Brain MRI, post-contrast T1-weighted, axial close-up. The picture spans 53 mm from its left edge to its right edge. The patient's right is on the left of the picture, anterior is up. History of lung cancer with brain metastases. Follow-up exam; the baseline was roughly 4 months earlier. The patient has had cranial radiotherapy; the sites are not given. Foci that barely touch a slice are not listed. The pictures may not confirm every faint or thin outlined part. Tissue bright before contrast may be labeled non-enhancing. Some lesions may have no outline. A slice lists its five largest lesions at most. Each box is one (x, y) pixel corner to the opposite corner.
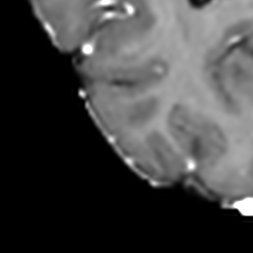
- An enhancing metastasis in the right parieto-occipital region measures 3 mm. Position: box (185, 156) to (198, 172).